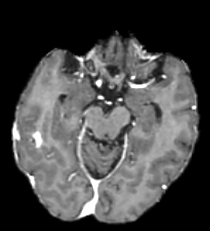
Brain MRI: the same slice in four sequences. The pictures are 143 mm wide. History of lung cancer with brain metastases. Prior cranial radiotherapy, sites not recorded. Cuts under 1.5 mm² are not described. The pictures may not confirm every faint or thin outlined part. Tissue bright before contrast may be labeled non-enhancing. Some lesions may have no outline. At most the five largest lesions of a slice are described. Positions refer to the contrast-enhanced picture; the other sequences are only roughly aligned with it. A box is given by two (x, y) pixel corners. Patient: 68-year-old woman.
Contrast-enhanced T1-weighted image.
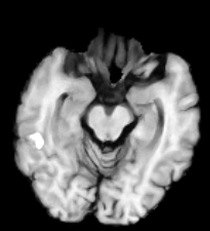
Unenhanced T1-weighted image.
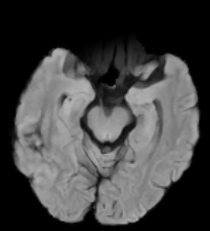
T2 FLAIR image.
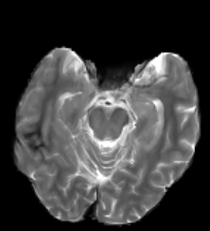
T2-weighted image.
Postoperative cavity in the right temporal lobe, 13 × 8 mm. Position: box (31, 131)-(44, 149).